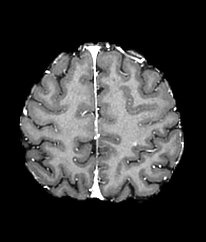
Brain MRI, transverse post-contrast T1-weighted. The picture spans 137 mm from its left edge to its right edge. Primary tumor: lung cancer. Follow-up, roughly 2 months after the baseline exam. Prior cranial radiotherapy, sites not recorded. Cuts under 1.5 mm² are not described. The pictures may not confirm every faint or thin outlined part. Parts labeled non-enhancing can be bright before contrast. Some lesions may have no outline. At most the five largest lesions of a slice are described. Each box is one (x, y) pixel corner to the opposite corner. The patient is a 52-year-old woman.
There is an enhancing lesion in the left frontoparietal region, measuring 4 mm. Location in the picture: box (132, 142) to (137, 147).